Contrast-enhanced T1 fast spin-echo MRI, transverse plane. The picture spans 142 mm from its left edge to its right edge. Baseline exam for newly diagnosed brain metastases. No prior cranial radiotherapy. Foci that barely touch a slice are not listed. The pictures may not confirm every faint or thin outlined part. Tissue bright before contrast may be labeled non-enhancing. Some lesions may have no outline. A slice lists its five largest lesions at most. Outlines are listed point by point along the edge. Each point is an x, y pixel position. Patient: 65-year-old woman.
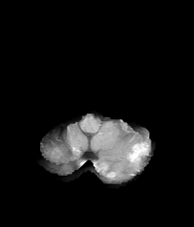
This slice shows two metastases. An enhancing metastasis in the left cerebellar hemisphere measures 8 × 7 mm. In the picture: outline 110,171 116,171 116,178 113,180 107,177 107,173. In the left cerebellar hemisphere there is an enhancing metastasis, 21 × 13 mm. Position: outline 141,142 146,143 150,142 151,143 150,155 142,157 139,165 136,165 134,163 130,163 130,161 127,158 130,154 130,151 132,150 132,147 136,143.